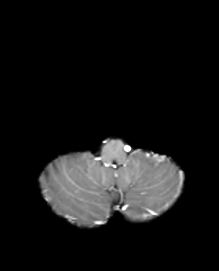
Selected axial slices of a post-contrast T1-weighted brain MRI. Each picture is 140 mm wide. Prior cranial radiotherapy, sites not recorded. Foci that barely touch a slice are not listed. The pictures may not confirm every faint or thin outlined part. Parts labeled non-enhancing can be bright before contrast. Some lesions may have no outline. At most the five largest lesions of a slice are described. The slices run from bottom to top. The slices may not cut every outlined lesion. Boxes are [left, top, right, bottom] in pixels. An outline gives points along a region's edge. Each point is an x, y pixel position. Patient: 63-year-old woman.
Slice 1: No metastasis recorded here.
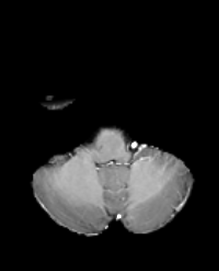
Slice 2: No lesion marked on this slice.
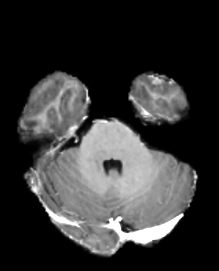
Slice 3: Thin, surface-based enhancing metastasis over the right cerebral hemisphere, 36 mm from end to end in three parts.
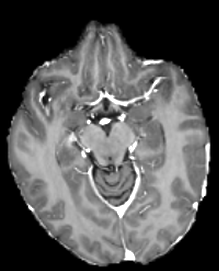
Slice 4: Thin, surface-based enhancing metastasis over the right cerebral hemisphere, 29 mm from end to end in two parts, parts at outline 35,216 39,216 41,220 44,223 44,225 49,227 50,228 50,231 52,233 54,233 57,235 57,240 52,238 50,235 46,232 46,230 44,229 44,228 41,226 39,223 37,222 37,220 and outline 67,245 68,246 68,248 65,248 65,246; sheet-like enhancing lesion over the left cerebral hemisphere, 67 mm from end to end in three parts; metastasis in the left temporal region, 9 × 2 mm.
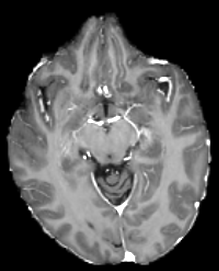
Slice 5: Thin, surface-based enhancing metastasis over the right cerebral hemisphere, 47 mm from end to end in three parts, parts at outline 33,216 36,216 37,221 and outline 38,221 42,221 44,225 47,226 49,232 54,235 53,238 43,231 43,228 and (60, 243); sheet-like enhancing lesion over the left cerebral hemisphere, 68 mm from end to end in three parts.
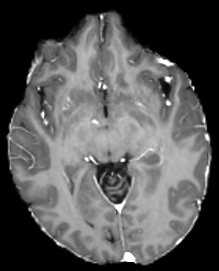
Slice 6: Plaque-like enhancing deposit over the right cerebral hemisphere, 38 mm long and up to 4 mm thick; thin, surface-based enhancing metastasis over the left cerebral hemisphere, 70 mm from end to end in five parts; enhancing lesion in the left temporo-occipital region, 2 mm.
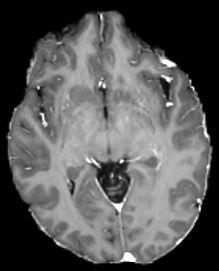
Slice 7: Sheet-like enhancing lesion over the right cerebral hemisphere, 30 mm from end to end in two parts; sheet-like enhancing lesion over the left cerebral hemisphere, 68 mm from end to end in five parts; enhancing lesion in the left temporo-occipital region, 2 mm.
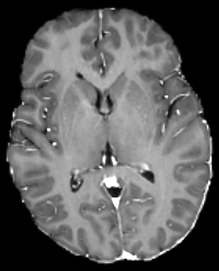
Slice 8: Plaque-like enhancing deposit over the right cerebral hemisphere, 30 mm from end to end in two parts, parts at outline 38,226 43,227 43,229 44,230 49,230 49,235 43,233 43,232 40,230 and (62, 246); thin, surface-based enhancing metastasis over the left cerebral hemisphere, 84 mm from end to end in seven parts; plaque-like enhancing deposit over the left cerebral hemisphere, 9 × 3 mm.
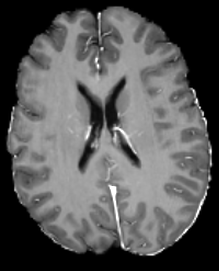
Slice 9: Plaque-like enhancing deposit over the right cerebral hemisphere, 25 mm from end to end in two parts, parts at outline 43,230 49,230 49,231 54,235 54,240 52,240 48,235 43,233 and outline 54,241 58,241 59,243 62,243 66,245 69,245 72,248 76,249 76,251 69,251 68,249 62,248 57,243 54,243; sheet-like enhancing lesion over the left cerebral hemisphere, 82 mm from end to end in seven parts; thin, surface-based enhancing metastasis over the left cerebral hemisphere, 24 mm from end to end in two parts; poorly enhancing lesion at the surface of the left temporoparietal region, 2 mm, box [208, 171, 211, 174]; enhancing metastasis in the left temporoparietal region, 3 mm.
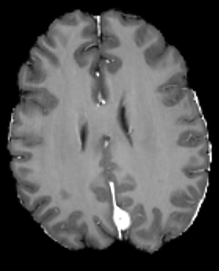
Slice 10: Sheet-like enhancing lesion over the right cerebral hemisphere, 9 × 2 mm, (45, 231); plaque-like enhancing deposit over the left cerebral hemisphere, 58 mm from end to end in three parts; thin, surface-based enhancing metastasis over the left cerebral hemisphere, 30 mm from end to end in two parts.
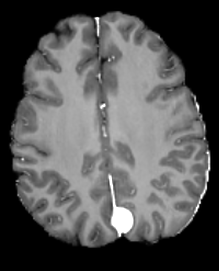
Slice 11: Plaque-like enhancing deposit over the left cerebral hemisphere, 54 mm from end to end in five parts; thin, surface-based enhancing metastasis over the left cerebral hemisphere, 7 × 2 mm; metastasis in the left parietal region, 3 mm.
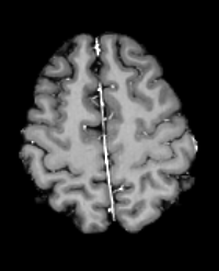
Slice 12: No lesion marked on this slice.
Nine metastases are outlined on this exam, with a total volume of 7.8 mL. The largest by volume lies over the left cerebral hemisphere and measures 84 × 18 mm.